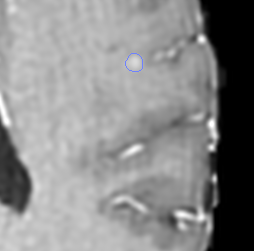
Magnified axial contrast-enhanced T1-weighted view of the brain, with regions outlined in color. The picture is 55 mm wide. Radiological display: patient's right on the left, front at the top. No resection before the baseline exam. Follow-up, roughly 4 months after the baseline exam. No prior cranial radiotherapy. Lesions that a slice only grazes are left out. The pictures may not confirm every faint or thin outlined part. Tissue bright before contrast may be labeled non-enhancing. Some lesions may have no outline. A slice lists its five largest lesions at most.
Blue: tumor.
A poorly enhancing lesion, 4 mm, lies in the left frontoparietal region.